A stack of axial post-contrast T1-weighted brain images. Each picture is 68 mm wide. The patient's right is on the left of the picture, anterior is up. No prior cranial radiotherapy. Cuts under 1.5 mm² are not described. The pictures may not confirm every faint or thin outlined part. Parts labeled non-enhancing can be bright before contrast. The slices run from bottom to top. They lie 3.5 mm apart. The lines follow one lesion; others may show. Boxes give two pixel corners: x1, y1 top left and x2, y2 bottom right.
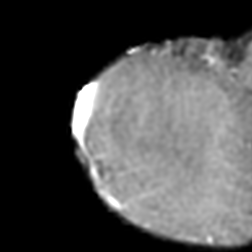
Slice 1: the lesion has no outline here.
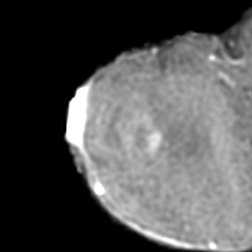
Slice 2: 14 × 12 mm, faint, box x1=116 y1=112 x2=163 y2=160.
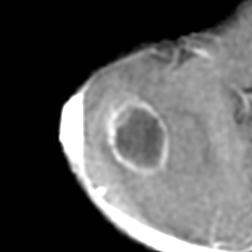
Slice 3: 22 × 16 mm, with a non-enhancing core, box x1=108 y1=100 x2=168 y2=176.
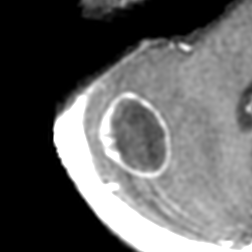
Slice 4: 25 × 19 mm, with a non-enhancing core, box x1=98 y1=91 x2=173 y2=179.
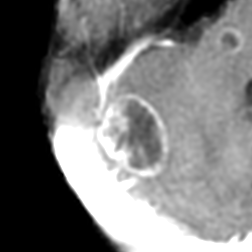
Slice 5: 25 × 19 mm, with a non-enhancing core, box x1=95 y1=92 x2=171 y2=179.
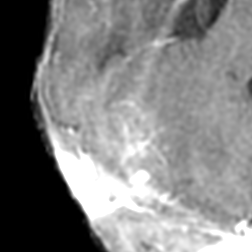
Slice 6: 12 × 10 mm, box x1=121 y1=113 x2=156 y2=158.
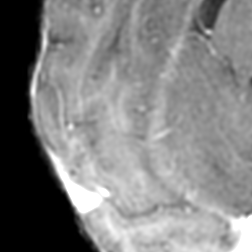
Slice 7: the lesion has no outline here.
The images show a ring-enhancing metastasis near the tentorium on the right. Overall size: 25 × 19 mm axially, 18 mm craniocaudally; volume 3.9 mL. The non-enhancing core makes up 45% of its volume.